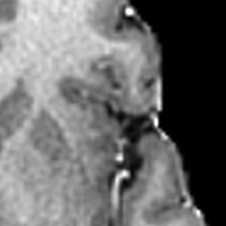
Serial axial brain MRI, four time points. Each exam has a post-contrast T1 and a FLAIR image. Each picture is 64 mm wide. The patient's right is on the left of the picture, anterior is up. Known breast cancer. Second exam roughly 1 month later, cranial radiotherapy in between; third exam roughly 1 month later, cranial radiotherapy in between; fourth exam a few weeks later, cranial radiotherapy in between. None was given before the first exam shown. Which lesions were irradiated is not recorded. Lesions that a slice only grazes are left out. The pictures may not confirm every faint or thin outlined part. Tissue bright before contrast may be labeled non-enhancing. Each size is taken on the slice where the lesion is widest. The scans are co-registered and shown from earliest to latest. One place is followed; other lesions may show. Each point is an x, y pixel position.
First exam: no lesion outlined at this place.
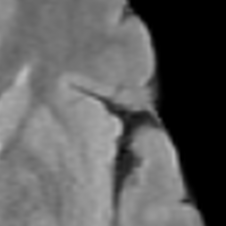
First exam, FLAIR image.
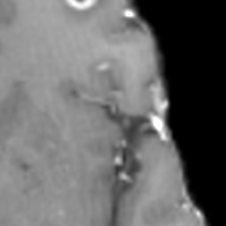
Second exam: 4 mm, 0.005 mL, faint, (139, 153).
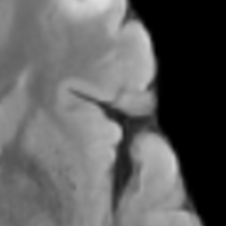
Second exam, FLAIR image.
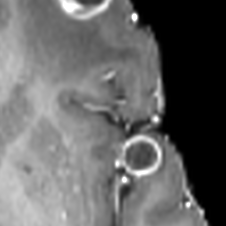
Third exam: 14 × 11 mm, 0.92 mL, (141, 153).
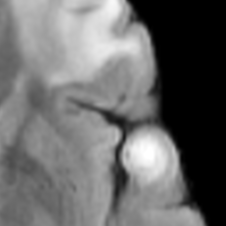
Third exam, FLAIR: edema 16 × 10 mm at this level, 1.0 mL in all.
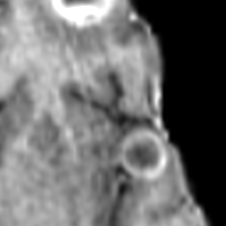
Fourth exam: 16 × 13 mm, 1.5 mL, (144, 155).
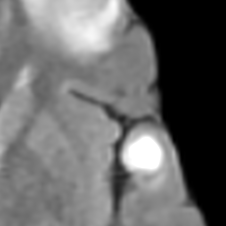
Fourth exam, FLAIR: edema 9 × 5 mm at this level, 0.36 mL in all.
Findings: A metastasis in the left frontotemporal region is followed. On the second exam, it is new, measuring 4 mm. On the third exam, it is larger: 14 mm, previously 4 mm. On the fourth exam, it is larger: 16 mm, previously 14 mm (volume 0.92 to 1.5 mL).
Impression: New lesion in the left frontotemporal region.